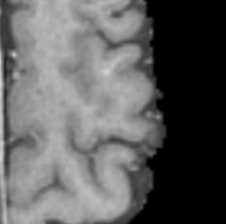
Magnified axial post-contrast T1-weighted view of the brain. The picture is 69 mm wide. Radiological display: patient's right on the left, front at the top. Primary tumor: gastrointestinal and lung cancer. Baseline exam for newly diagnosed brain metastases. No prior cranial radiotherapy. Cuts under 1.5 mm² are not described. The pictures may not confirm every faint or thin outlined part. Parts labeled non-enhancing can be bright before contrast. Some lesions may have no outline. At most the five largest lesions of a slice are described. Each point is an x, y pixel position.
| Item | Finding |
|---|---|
| Lesion 1 | poorly enhancing lesion in the left frontal lobe, 3 mm; (107, 73) |